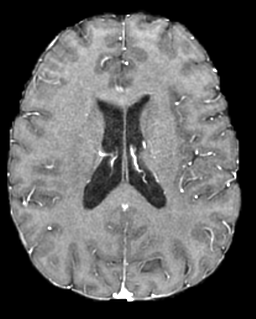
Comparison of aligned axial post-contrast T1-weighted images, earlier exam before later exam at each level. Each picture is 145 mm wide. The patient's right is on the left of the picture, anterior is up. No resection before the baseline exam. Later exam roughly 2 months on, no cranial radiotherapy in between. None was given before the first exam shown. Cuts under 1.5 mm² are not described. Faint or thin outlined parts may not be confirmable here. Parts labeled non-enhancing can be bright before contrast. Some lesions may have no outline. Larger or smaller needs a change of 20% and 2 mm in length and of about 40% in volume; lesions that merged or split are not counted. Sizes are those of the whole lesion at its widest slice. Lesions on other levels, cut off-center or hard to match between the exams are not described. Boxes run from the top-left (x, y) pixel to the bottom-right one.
Level 1, earlier: no lesion outlined.
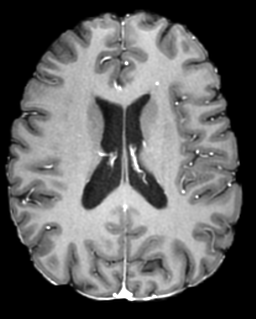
Level 1, later: the lesion in the left cerebral hemisphere has newly appeared (4 mm), box (154, 81) to (161, 87).
Findings: Among the lesions described: one new.
Impression: New lesion in the left cerebral hemisphere.